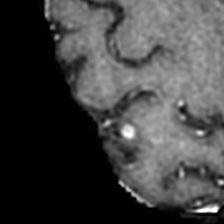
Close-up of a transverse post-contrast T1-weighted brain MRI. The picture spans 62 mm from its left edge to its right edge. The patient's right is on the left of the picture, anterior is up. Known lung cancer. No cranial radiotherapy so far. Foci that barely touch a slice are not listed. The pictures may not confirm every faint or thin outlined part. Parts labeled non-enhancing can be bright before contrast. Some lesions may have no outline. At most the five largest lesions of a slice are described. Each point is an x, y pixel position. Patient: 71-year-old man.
An enhancing metastasis, 5 mm, lies in the right parietal lobe. Location in the picture: (128, 131).